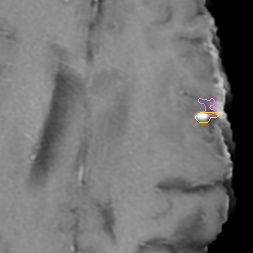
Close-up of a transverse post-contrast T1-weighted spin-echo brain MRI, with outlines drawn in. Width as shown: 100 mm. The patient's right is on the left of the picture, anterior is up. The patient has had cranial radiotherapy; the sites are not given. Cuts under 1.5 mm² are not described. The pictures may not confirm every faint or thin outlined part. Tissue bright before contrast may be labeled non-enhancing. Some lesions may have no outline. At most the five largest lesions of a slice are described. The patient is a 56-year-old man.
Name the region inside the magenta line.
A resection cavity of 8 × 6 mm lies in the left frontal lobe.
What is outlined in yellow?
Enhancement along the surgical cavity in the left frontal lobe measures 9 × 4 mm.